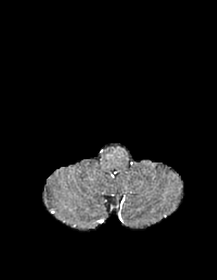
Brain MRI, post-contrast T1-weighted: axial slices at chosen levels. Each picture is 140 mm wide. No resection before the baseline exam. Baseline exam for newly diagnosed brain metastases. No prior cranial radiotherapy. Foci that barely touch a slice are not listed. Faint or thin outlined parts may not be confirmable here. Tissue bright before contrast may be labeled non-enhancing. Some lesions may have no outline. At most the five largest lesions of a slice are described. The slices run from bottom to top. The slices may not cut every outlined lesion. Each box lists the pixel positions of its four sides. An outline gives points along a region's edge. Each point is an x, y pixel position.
Slice 1: No lesion marked on this slice.
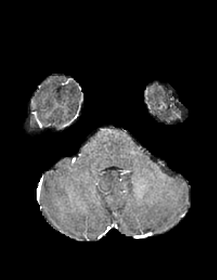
Slice 2: No metastasis recorded here.
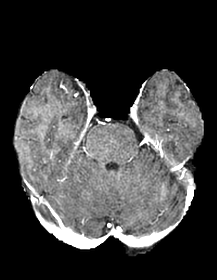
Slice 3: No metastasis is outlined at this level.
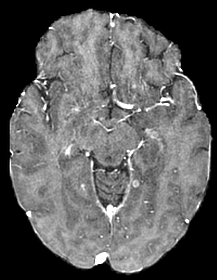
Slice 4: Enhancing lesion near the tentorium on the left, 6 × 6 mm, (135, 183).
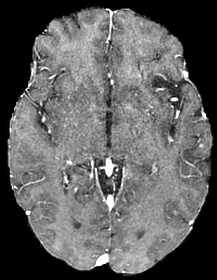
Slice 5: Enhancing lesion in the left temporal lobe, 4 mm, (201, 145).
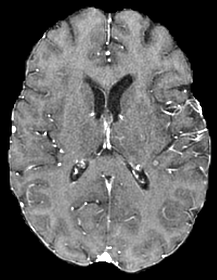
Slice 6: Metastasis in the left cerebral hemisphere, 5 × 4 mm, (155, 162).
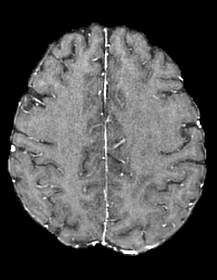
Slice 7: No metastasis is outlined at this level.
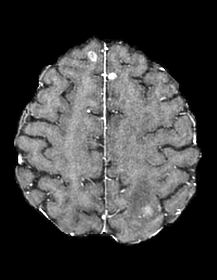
Slice 8: Enhancing lesion in the right frontal lobe, 8 × 7 mm, (92, 55); enhancing metastasis in the left frontal lobe, 7 × 6 mm, (112, 76); enhancing metastasis in the left parietal lobe, 8 × 8 mm, (147, 210).
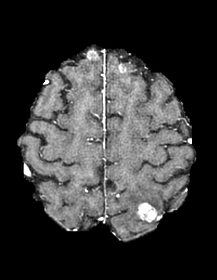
Slice 9: Metastasis in the right frontal lobe, 9 × 9 mm, (92, 55); enhancing metastasis in the left frontal lobe, 7 × 6 mm, (122, 68); metastasis in the left parietal lobe, 15 × 13 mm, (146, 212).
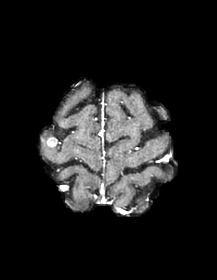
Slice 10: Enhancing lesion in the right frontal region, 9 × 8 mm, (51, 142).
The exam shows eight outlined metastases, 2.1 mL in all. The largest by volume, 15 × 13 mm, is in the left parietal lobe.